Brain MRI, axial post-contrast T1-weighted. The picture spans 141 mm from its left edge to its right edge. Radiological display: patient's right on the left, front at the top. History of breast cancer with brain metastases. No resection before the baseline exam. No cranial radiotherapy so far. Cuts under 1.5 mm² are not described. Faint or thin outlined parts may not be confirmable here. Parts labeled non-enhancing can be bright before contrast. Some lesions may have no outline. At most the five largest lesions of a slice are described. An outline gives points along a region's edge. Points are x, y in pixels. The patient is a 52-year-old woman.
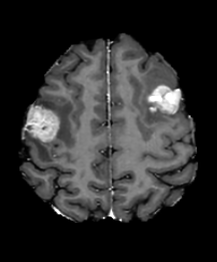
Two lesions are outlined on this slice. In the right frontoparietal region there is a metastasis, 28 × 23 mm. In the picture: outline 32,104 44,106 58,115 59,132 52,142 44,143 29,137 29,128 26,123. There is an enhancing metastasis in the left frontal lobe, measuring 24 × 22 mm. In the picture: outline 161,84 169,85 172,88 178,88 182,93 180,107 178,112 174,115 162,113 159,110 157,112 149,111 150,105 147,103 146,98 157,85.